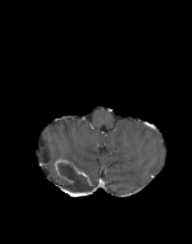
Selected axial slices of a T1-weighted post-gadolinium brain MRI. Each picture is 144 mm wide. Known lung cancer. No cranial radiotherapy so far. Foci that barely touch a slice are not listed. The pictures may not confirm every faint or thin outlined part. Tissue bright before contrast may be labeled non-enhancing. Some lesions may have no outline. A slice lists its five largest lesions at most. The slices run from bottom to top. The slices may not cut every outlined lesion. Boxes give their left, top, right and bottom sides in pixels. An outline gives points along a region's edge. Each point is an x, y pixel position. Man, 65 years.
Slice 1: Enhancement along the surgical cavity in the right cerebellar hemisphere, 35 mm long and up to 5 mm thick, outline (64, 158) (66, 160) (74, 161) (80, 169) (84, 171) (88, 175) (91, 182) (93, 183) (93, 188) (88, 185) (87, 181) (83, 176) (77, 176) (77, 174) (75, 173) (71, 165) (60, 164) (59, 165) (59, 170) (64, 176) (68, 177) (71, 180) (75, 180) (75, 183) (71, 183) (66, 180) (61, 179) (54, 169) (54, 161) (61, 160); surgical cavity in the right cerebellar hemisphere, 27 × 11 mm; box left=59, top=164, right=88, bottom=186.
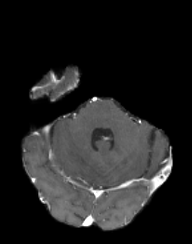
Slice 2: No metastasis is outlined at this level.
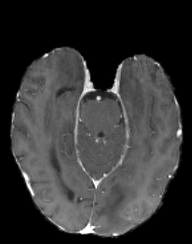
Slice 3: No metastasis recorded here.
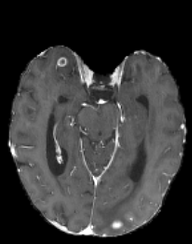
Slice 4: Enhancing nodule in the right temporal lobe, 9 × 8 mm, box left=57, top=58, right=68, bottom=67; metastatic lesion in the left parieto-occipital region, 10 × 7 mm, box left=112, top=220, right=124, bottom=229.
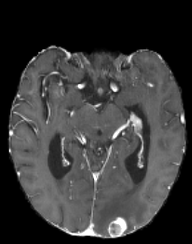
Slice 5: Enhancing metastasis in the left parieto-occipital region, 18 × 14 mm, box left=107, top=217, right=128, bottom=238.
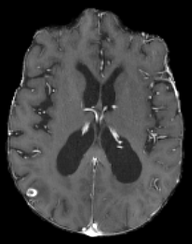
Slice 6: Enhancing nodule in the right parietal lobe, 9 × 8 mm, box left=26, top=188, right=38, bottom=197.
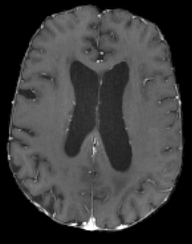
Slice 7: No lesion marked on this slice.
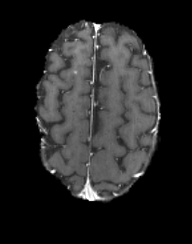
Slice 8: No lesion marked on this slice.
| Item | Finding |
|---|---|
| Metastases | 3, total 2.7 mL |
| Largest by volume | 18 × 14 mm in the left parieto-occipital region |
| Cavity | in the right cerebellar hemisphere, 28 × 11 mm, with 3.7 mL of enhancing tissue at its margin |